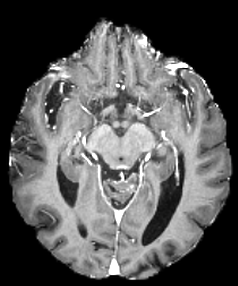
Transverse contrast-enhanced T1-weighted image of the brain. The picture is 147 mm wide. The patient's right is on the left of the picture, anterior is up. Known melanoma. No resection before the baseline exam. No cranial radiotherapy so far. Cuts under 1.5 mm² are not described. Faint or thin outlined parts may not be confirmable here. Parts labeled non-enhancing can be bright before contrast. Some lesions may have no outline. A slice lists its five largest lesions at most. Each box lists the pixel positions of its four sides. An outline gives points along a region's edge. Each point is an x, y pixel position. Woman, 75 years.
Four lesions are outlined on this slice. There is a plaque-like enhancing deposit over the right frontotemporal region, measuring 35 mm from end to end in two parts. In the picture: parts at outline (49, 72) (57, 72) (58, 73) (58, 79) (54, 82) (52, 87) (50, 87) (50, 84) (52, 82) (52, 78) (51, 77) (50, 79) (43, 79) and outline (45, 115) (49, 117) (50, 128) (47, 128) (45, 125). A metastatic lesion in the posterior fossa, near the midline measures 17 × 9 mm in four parts. Position: largest parts at outline (122, 178) (127, 182) (119, 182) (117, 185) (114, 184) (114, 181) (117, 181) (117, 182) (119, 179) and outline (119, 190) (124, 190) (124, 192) (120, 193) and outline (130, 185) (134, 185) (133, 189) (126, 190) (126, 188) (128, 188). In the left posterior fossa there is an enhancing metastasis, 2 mm. Position: box left=132, top=173, right=134, bottom=175. There is an enhancing metastasis in the left temporo-insular region, measuring 39 × 8 mm in three parts. In the picture: parts at outline (182, 69) (188, 69) (185, 73) (185, 79) (182, 79) (181, 76) and outline (190, 126) (190, 132) (188, 132) (188, 129) (189, 128) and outline (189, 85) (192, 85) (193, 86) (194, 89) (196, 91) (196, 94) (194, 94) (193, 92) (190, 90).